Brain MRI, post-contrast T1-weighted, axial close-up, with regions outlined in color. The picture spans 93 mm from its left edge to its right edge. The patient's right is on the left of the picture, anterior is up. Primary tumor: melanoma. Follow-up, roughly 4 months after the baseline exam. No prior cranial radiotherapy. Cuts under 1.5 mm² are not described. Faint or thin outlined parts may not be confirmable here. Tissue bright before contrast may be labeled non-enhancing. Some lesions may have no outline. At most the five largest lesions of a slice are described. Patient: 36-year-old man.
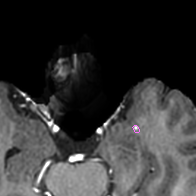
Magenta: tumor.
- In the left temporal lobe there is a metastasis, 4 mm.